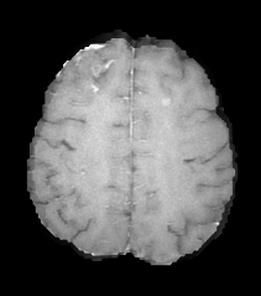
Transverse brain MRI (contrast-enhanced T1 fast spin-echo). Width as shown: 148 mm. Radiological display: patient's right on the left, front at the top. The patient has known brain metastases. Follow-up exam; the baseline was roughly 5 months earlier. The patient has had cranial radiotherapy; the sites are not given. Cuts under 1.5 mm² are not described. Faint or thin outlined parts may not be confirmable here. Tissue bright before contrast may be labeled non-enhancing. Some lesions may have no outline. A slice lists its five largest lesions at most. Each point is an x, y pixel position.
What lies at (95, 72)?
Enhancing tissue at the cavity margin, 20 × 9 mm in three parts, lies in the right frontal lobe.